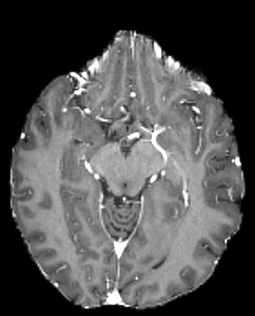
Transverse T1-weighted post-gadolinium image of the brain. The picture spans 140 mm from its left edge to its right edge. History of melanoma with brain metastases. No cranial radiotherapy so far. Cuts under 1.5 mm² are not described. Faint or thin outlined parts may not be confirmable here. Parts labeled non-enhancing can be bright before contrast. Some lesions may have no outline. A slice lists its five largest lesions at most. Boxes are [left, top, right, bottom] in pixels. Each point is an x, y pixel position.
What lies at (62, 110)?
In the right temporo-insular region there is an enhancing lesion, 4 mm.
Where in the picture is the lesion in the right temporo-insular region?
Box [61, 108, 67, 112].